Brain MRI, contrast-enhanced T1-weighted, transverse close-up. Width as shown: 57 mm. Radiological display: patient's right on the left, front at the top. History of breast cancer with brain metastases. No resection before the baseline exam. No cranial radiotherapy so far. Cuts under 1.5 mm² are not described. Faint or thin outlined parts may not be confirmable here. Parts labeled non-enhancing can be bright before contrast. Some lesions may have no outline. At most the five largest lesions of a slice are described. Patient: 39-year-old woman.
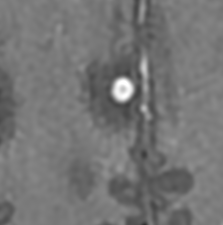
Findings: An enhancing nodule in the right cerebral hemisphere measures 7 × 6 mm.
Impression: Enhancing nodule in the right cerebral hemisphere.